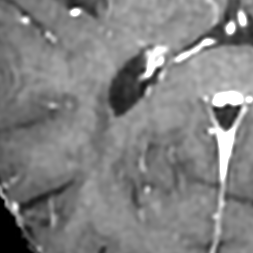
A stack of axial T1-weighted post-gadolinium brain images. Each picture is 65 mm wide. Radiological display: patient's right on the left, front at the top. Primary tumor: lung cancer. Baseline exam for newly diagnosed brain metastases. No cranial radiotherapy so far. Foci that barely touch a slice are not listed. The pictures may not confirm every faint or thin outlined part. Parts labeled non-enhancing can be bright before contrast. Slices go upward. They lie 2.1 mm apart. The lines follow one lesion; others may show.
Slice 1: the lesion has no outline here.
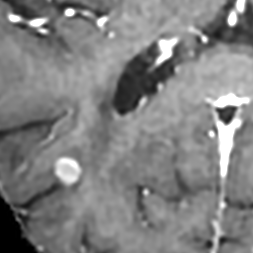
Slice 2: 9 × 8 mm.
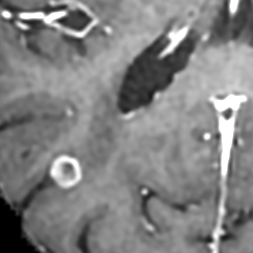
Slice 3: 9 × 9 mm, with a non-enhancing core.
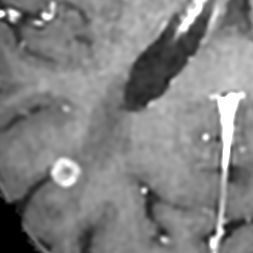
Slice 4: 9 × 8 mm.
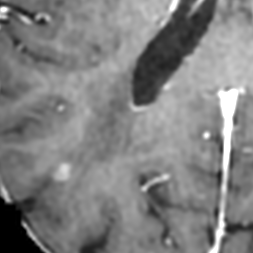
Slice 5: 6 × 5 mm.
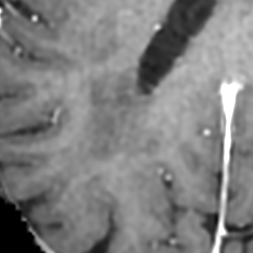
Slice 6: the lesion has no outline here.
The images show an enhancing nodule in the right parieto-occipital region. Overall size: 9 × 9 mm axially, 9 mm craniocaudally; volume 0.35 mL. The non-enhancing core makes up 8% of its volume.